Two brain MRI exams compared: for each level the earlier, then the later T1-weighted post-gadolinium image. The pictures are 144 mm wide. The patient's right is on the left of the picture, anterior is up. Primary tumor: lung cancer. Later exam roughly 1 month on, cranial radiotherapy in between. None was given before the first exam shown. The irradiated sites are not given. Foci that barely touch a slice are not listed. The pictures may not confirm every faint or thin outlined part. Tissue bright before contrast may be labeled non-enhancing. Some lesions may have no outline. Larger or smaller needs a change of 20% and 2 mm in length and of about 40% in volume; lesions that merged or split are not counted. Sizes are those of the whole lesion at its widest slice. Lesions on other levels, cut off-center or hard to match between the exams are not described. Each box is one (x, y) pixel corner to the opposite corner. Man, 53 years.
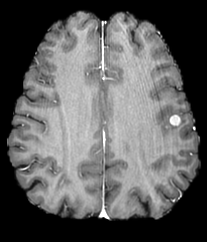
Level 1, earlier: lesion in the left frontoparietal region, 13 mm, parts at box (165, 126) to (167, 128) and box (169, 115) to (182, 127).
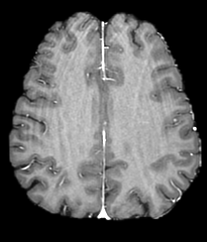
Level 1, later: the lesion in the left frontoparietal region has shrunk from 13 to 3 mm, box (172, 118) to (176, 122).
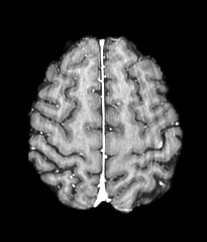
Level 2, earlier: lesion in the left frontoparietal region, 5 mm, box (157, 141) to (162, 148).
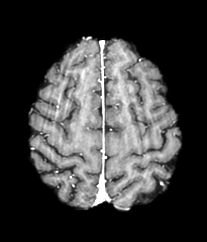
Level 2, later: the lesion in the left frontoparietal region is not outlined any more (5 mm before).
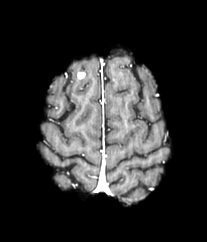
Level 3, earlier: lesion in the right frontal lobe, 8 mm, box (77, 73) to (86, 81).
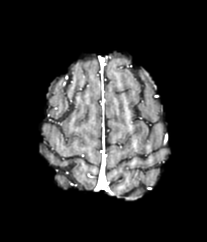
Level 3, later: the lesion in the right frontal lobe is not outlined any more (8 mm before).
Among the lesions described: one smaller and two no longer outlined.